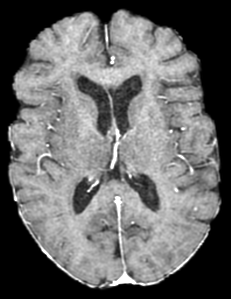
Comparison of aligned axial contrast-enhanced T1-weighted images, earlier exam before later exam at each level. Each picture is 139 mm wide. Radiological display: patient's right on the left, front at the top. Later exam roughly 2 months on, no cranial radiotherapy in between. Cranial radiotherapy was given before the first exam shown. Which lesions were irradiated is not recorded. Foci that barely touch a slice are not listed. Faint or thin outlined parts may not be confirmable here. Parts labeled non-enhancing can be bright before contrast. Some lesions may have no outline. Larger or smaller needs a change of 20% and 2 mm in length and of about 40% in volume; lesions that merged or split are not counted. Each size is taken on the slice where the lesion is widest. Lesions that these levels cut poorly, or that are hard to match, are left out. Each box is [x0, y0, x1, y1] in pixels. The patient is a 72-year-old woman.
Level 1, earlier: lesion in the left temporoparietal region, 3 mm, box [195, 206, 197, 211].
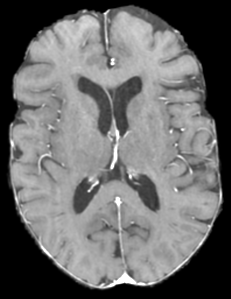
Level 1, later: the lesion in the left temporoparietal region has no outline now; it measured 3 mm.
Outlined metastases on the whole exam: one earlier, none now. Their total volume went from 0.009 to 0 mL. Among the lesions described: one no longer outlined.